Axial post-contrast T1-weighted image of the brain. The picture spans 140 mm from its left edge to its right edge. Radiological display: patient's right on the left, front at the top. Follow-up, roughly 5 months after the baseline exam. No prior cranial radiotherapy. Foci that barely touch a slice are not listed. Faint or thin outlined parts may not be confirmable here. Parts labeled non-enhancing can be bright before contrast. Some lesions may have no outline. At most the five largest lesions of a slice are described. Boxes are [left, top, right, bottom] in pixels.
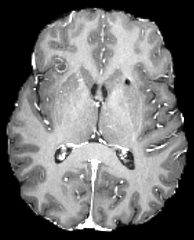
An enhancing lesion, 3 mm, lies in the left deep gray matter. Position: box [128, 77, 131, 80].